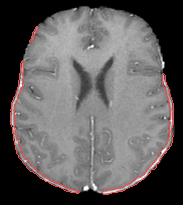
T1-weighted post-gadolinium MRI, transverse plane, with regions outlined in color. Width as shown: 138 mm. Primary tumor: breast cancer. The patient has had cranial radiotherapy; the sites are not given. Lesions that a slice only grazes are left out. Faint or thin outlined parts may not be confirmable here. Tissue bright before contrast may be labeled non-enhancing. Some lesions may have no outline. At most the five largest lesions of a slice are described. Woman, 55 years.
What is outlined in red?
There is a sheet-like enhancing lesion over the right cerebral hemisphere, measuring 129 mm from end to end in two parts. It barely stands out from the surrounding brain here. A sheet-like enhancing lesion, 101 mm long and up to 3 mm thick, lies over the left cerebral hemisphere.